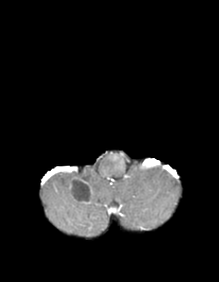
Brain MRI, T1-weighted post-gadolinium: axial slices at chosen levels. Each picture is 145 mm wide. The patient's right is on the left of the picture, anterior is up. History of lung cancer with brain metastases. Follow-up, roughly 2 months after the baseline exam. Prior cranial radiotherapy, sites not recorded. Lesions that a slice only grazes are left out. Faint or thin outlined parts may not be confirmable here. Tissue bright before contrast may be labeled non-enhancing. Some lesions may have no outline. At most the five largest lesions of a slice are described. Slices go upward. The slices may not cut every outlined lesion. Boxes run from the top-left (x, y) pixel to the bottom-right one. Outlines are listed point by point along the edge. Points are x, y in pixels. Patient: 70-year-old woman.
Slice 1: Largely non-enhancing lesion in the right cerebellar hemisphere, 22 × 16 mm, outline 72,177 78,177 82,178 85,181 89,181 93,188 91,204 79,204 71,198 69,195 69,184.
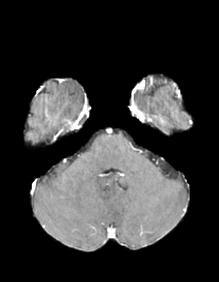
Slice 2: No lesion marked on this slice.
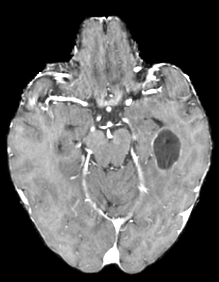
Slice 3: Largely non-enhancing lesion in the left temporal lobe, 31 × 23 mm, outline 162,128 173,129 183,141 181,161 172,172 167,174 160,174 155,169 150,156 151,140.
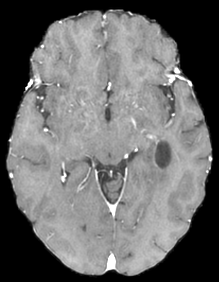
Slice 4: Largely non-enhancing lesion in the left temporal lobe, 20 × 14 mm, outline 157,140 169,142 172,150 172,160 164,170 157,170 153,164 153,149.
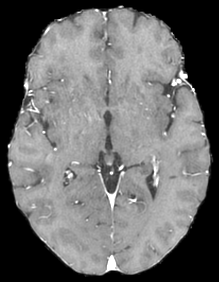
Slice 5: No metastasis recorded here.
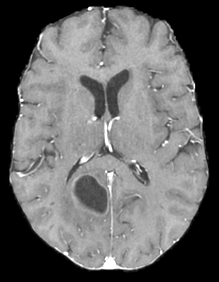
Slice 6: Largely non-enhancing lesion in the right parieto-occipital region, 34 × 26 mm, outline 90,172 96,174 108,188 110,196 108,213 102,218 81,213 72,203 70,194 72,179 77,174.
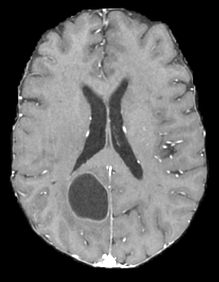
Slice 7: Largely non-enhancing lesion in the right parieto-occipital region, 39 × 30 mm, outline 84,169 97,174 110,192 111,210 104,225 79,221 69,210 68,182 76,172.
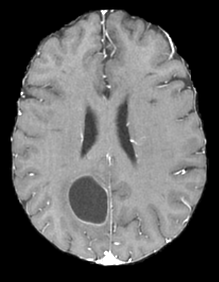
Slice 8: Largely non-enhancing lesion in the right parieto-occipital region, 38 × 29 mm, outline 81,172 93,174 108,189 111,215 104,227 82,224 69,210 66,189 71,180.
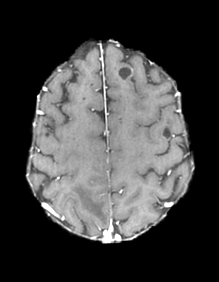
Slice 9: Metastatic lesion in the left frontal lobe, 13 × 11 mm, outline 120,66 132,67 134,69 133,76 124,82 116,76 116,72; largely non-enhancing lesion in the left frontal lobe, 9 × 8 mm, outline 167,127 172,131 172,139 169,141 161,138 161,131.
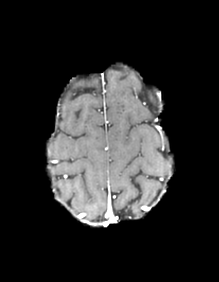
Slice 10: No lesion marked on this slice.
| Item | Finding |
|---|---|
| Metastases on these slices | 5 |
| Largest by volume | 39 × 30 mm in the right parieto-occipital region |